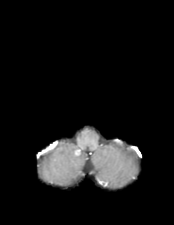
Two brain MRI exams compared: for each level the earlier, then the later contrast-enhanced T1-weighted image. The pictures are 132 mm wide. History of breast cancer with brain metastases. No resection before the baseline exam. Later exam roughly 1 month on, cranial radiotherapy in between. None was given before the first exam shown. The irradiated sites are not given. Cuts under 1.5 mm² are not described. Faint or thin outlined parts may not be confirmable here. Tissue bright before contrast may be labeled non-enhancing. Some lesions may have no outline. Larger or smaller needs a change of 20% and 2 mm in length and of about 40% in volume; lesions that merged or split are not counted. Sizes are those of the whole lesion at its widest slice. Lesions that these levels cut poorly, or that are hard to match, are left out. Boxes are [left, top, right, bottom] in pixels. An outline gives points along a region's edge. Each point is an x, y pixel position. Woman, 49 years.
Level 1, earlier: lesion in the right posterior fossa, 7 mm, outline 77,149 81,149 81,155 79,157 75,156 75,150.
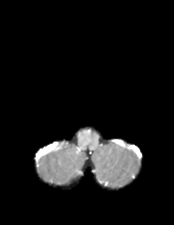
Level 1, later: the lesion in the right posterior fossa decreased from 7 to 3 mm (volume 0.10 to 0.01 mL), box [76, 151, 78, 154].
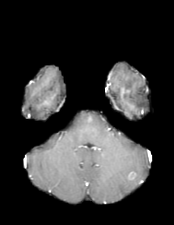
Level 2, earlier: lesion in the left cerebellar hemisphere, 9 mm, faint.
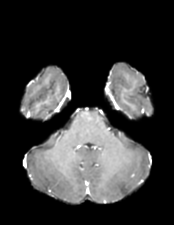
Level 2, later: the lesion in the left cerebellar hemisphere has shrunk from 9 to 5 mm (volume 0.23 to 0.04 mL).
Among the lesions described: two smaller.